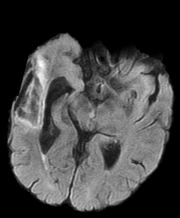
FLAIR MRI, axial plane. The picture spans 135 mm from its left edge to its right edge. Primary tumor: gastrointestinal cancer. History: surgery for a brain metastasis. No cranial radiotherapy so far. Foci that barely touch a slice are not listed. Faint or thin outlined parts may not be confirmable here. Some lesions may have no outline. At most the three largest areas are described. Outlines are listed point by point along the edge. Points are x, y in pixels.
Findings: The surgical cavity in the right temporal lobe is bordered by 26 × 9 mm of bright signal, edema or treatment change. Extent of the bright signal: outline 39,55 44,58 47,67 45,71 45,78 46,79 45,90 41,89 40,83 37,77 38,56. A further patch of bright signal, 17 × 4 mm, borders the same cavity. Extent of the bright signal: outline 19,117 29,121 33,127 37,126 39,129 30,128 26,124 20,122. A further patch of bright signal, 11 × 5 mm, borders the same cavity. Extent of the bright signal: outline 32,82 35,83 35,86 32,92 32,96 29,96 28,94 26,94 26,91.
Impression: Perilesional edema.